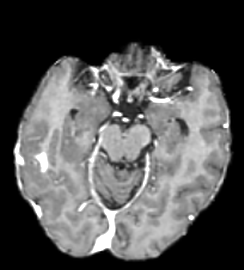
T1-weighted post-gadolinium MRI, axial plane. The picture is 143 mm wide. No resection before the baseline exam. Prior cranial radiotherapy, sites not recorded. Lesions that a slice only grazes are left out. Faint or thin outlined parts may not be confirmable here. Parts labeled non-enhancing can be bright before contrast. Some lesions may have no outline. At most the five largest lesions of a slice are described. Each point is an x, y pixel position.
- There is a surgical cavity in the right temporal lobe, 12 × 10 mm on this slice. Position: (42, 159).
- Enhancement along the surgical cavity, 3 mm, lies in the right temporal lobe. Location in the picture: (41, 152).